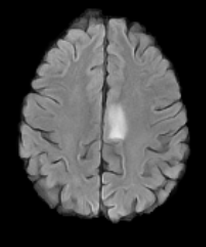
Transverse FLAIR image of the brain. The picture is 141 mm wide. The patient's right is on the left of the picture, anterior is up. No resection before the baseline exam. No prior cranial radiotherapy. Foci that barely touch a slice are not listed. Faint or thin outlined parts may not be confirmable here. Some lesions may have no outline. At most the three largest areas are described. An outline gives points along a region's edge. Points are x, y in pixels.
{"edema 1": "27 × 18 mm; outline 111,103 119,103 126,113 128,131 124,140 107,140 106,137 106,108"}